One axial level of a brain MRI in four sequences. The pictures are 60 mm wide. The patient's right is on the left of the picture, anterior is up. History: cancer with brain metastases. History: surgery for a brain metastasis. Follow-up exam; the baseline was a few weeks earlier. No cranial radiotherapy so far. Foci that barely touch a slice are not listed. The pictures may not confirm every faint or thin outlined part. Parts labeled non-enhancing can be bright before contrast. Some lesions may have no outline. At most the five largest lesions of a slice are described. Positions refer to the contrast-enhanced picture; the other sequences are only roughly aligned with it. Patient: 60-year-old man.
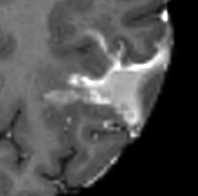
Post-contrast T1-weighted image.
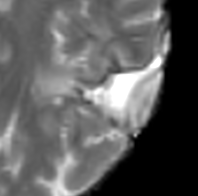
T2-weighted image.
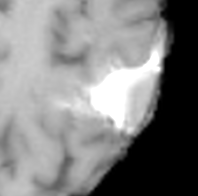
Pre-contrast T1-weighted image.
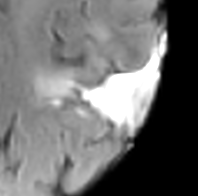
T2 FLAIR image.
There is a surgical cavity in the left parieto-occipital region, 26 × 17 mm on this slice. T2/FLAIR-bright signal of 24 × 17 mm, edema or treatment change, borders it. Over the left parietal region there is enhancing tissue at the cavity margin, 34 mm long and up to 5 mm thick. The same patch of bright signal touches it.